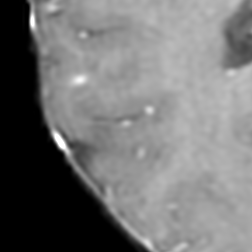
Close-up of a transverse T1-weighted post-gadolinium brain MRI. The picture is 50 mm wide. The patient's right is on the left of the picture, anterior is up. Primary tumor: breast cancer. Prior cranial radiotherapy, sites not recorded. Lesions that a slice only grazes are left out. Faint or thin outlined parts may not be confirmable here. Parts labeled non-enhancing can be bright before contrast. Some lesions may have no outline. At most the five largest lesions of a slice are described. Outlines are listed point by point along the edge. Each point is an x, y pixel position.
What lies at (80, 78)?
There is an enhancing nodule in the right temporoparietal region, measuring 5 × 3 mm.
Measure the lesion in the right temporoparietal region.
About 5 × 3 mm.
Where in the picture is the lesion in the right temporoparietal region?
Outline 77,72 88,72 89,82 85,86 67,86 66,79.